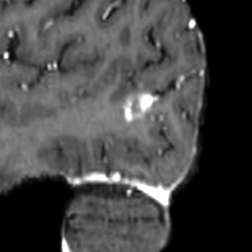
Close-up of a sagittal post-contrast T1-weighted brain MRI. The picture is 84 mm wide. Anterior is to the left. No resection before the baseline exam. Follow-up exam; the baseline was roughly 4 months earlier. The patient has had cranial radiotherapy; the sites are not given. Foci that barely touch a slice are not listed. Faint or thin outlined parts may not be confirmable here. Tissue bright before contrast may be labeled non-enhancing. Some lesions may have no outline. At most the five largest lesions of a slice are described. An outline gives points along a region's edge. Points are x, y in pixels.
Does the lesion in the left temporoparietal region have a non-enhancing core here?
Yes, a non-enhancing core is outlined in it.
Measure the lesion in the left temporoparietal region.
About 13 × 10 mm.